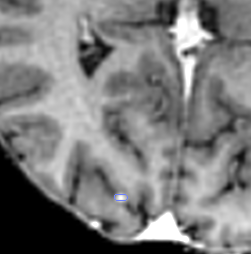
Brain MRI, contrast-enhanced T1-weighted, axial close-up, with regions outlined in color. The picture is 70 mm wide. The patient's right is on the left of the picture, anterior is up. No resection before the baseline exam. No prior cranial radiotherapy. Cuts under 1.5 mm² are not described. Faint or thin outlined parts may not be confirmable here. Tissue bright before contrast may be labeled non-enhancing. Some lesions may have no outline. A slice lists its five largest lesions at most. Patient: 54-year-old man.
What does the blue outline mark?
An enhancing metastasis, 4 mm, lies in the right parieto-occipital region.